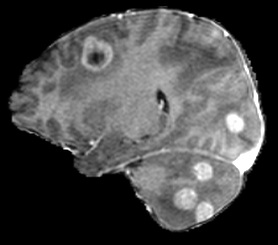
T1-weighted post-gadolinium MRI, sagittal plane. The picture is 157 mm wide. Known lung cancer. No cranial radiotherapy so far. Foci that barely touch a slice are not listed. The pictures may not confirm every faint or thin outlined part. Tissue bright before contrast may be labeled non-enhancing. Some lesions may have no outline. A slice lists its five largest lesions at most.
This slice shows four metastases. An enhancing metastasis, 21 × 20 mm, lies in the right frontal lobe. Its center does not enhance. An enhancing metastasis in the right cerebellar hemisphere measures 26 × 16 mm. A metastasis in the right cerebellar hemisphere measures 13 × 12 mm. There is a metastatic lesion in the right occipital lobe, measuring 14 × 11 mm.